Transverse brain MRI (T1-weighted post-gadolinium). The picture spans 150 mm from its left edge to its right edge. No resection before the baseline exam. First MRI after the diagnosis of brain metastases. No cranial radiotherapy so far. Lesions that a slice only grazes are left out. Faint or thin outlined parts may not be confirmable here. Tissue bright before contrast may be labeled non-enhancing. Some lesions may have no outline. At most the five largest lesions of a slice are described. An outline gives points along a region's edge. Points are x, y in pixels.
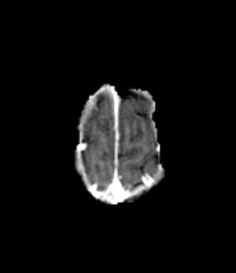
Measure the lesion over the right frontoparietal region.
About 34 mm long and up to 5 mm thick.
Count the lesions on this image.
Four: 34 mm long and up to 5 mm thick over the right frontoparietal region, 28 × 10 mm over the right frontal region, 14 × 7 mm over the left parieto-occipital region and 12 mm long and up to 5 mm thick over the left frontoparietal region.
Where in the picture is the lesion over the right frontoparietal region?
Outline 77,157 81,158 82,163 85,165 86,176 88,177 89,183 92,186 92,188 94,190 96,188 100,188 99,191 101,195 106,193 108,198 107,202 100,201 99,199 95,198 89,193 88,188 86,187 84,181 82,180 81,175 78,173.